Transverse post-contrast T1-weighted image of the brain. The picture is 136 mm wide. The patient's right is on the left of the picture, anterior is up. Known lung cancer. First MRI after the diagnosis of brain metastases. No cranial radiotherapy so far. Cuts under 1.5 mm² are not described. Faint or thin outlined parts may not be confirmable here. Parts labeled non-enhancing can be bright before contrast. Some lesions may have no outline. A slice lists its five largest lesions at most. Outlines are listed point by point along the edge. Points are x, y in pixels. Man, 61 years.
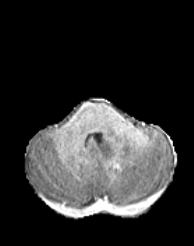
A resection cavity of 16 × 12 mm lies in the left cerebellar hemisphere. Position: outline 118,160 124,160 125,162 130,163 130,167 128,168 127,173 124,177 113,178 110,176 110,166 115,164. There is a faint lesion in the right cerebellar hemisphere, measuring 8 × 5 mm. Position: outline 82,160 90,160 92,162 92,166 84,166 83,164 81,164.